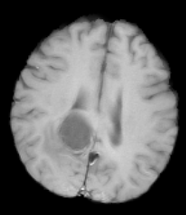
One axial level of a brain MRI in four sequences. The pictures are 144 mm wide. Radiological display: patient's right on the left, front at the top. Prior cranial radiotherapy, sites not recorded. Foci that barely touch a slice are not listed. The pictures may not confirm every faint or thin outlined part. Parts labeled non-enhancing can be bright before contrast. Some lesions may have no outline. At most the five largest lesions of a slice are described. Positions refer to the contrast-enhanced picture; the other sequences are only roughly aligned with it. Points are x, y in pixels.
Unenhanced T1-weighted image.
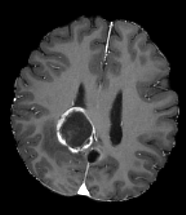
T1-weighted post-gadolinium image.
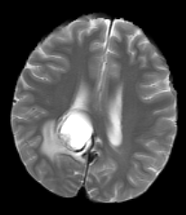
T2-weighted image.
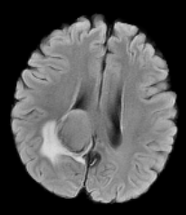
T2 FLAIR image.
- There is a surgical cavity in the right cerebral hemisphere, 29 × 25 mm on this slice. T2/FLAIR-bright signal of 44 × 31 mm, edema or treatment change, borders it. Position: (75, 129).
- Enhancement along the surgical cavity, 37 mm long and up to 6 mm thick, lies in the right cerebral hemisphere. It touches the same patch of bright signal. Location in the picture: (87, 144).